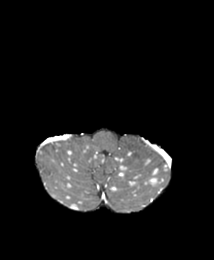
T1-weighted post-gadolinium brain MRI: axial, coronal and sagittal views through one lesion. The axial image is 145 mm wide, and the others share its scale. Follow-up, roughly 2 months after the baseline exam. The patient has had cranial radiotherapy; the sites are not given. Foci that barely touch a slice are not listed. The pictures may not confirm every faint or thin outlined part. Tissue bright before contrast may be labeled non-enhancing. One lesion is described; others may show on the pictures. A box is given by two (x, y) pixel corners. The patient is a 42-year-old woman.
Axial: 12 × 7 mm in two parts, parts at box (68, 158)-(71, 163) and box (70, 163)-(77, 173).
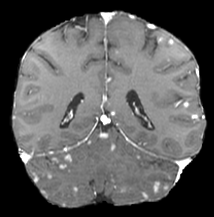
Coronal: 6 × 4 mm, box (71, 187)-(77, 195).
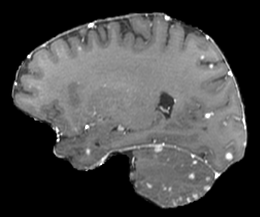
Sagittal: 8 × 6 mm, box (162, 184)-(172, 194).
There is a metastasis in the right cerebellar hemisphere. Overall size: 12 × 7 mm axially, 8 mm craniocaudally; volume 0.07 mL.